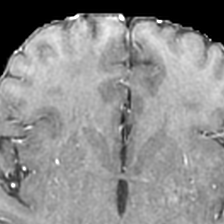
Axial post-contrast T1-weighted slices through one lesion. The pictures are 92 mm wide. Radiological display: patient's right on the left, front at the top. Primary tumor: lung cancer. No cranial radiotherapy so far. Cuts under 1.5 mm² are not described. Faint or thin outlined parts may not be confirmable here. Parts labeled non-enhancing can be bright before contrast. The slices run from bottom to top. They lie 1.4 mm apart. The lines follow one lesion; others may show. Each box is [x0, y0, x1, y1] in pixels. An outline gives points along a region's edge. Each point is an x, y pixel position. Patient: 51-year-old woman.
Slice 1: the lesion has no outline here.
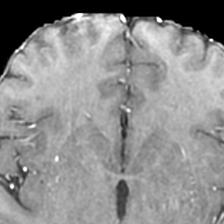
Slice 2: the lesion has no outline here.
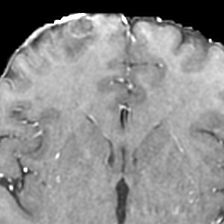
Slice 3: 10 × 8 mm, with a non-enhancing core, outline 84,14 96,18 94,29 89,34 77,34 72,25.
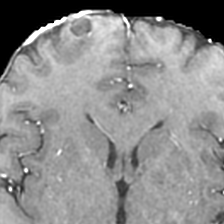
Slice 4: 11 × 10 mm, with a non-enhancing core, outline 83,14 95,17 98,28 90,37 76,37 70,23.
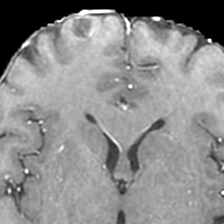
Slice 5: 12 × 10 mm, with a non-enhancing core, outline 78,15 93,15 97,19 97,30 92,37 74,35 71,21.
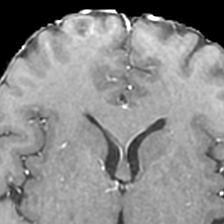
Slice 6: 11 × 10 mm, with a non-enhancing core, outline 77,15 91,15 95,18 95,33 86,39 77,38 71,25.
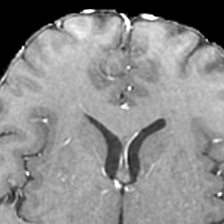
Slice 7: 10 × 9 mm, outline 80,15 88,15 95,20 87,37 78,37 70,25.
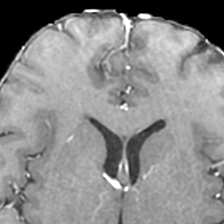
Slice 8: 8 × 4 mm in two parts, faint, parts at box [75, 27, 81, 34] and box [79, 18, 90, 27].
The images show a metastatic lesion in the right frontal lobe. It measures 12 × 10 mm in the axial plane and 9 mm in total height, with a volume of 0.52 mL. About 56% of the lesion does not enhance.